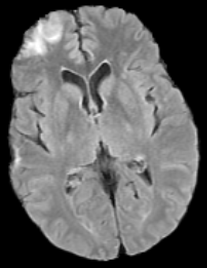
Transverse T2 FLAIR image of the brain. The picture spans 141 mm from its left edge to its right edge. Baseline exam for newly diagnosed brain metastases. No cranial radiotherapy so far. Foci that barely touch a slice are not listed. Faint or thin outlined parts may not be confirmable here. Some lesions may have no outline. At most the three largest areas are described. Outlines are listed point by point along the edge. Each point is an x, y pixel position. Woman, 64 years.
{"edema 1": "22 × 20 mm in the right frontal lobe; outline 53,14 58,14 59,17 62,19 62,23 65,25 65,30 63,32 63,36 60,42 56,44 45,44 39,38 36,26 40,21 48,21, with a gap at outline 49,28 58,28 58,34 54,38 52,37 50,38 47,34 47,29"}